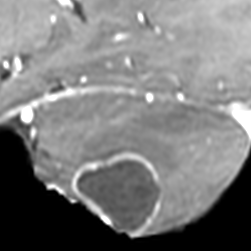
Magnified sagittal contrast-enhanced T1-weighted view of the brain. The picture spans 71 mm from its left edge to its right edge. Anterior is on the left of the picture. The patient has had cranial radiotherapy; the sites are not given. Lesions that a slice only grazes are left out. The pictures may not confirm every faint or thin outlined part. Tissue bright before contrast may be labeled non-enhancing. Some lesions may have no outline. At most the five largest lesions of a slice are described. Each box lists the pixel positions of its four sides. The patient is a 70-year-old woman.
A ring-enhancing lesion in the right cerebellar hemisphere measures 28 × 23 mm. It enhances as a rim around a non-enhancing center. In the picture: box left=71, top=153, right=163, bottom=237.